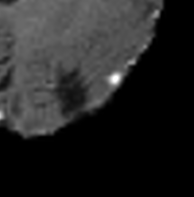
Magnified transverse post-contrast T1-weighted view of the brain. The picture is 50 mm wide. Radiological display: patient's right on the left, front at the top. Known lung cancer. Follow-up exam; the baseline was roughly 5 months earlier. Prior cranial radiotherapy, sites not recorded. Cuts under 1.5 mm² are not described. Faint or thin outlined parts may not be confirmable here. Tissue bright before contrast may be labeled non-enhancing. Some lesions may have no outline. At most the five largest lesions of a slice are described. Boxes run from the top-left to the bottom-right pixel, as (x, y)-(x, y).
There is an enhancing nodule in the left cerebellar hemisphere, measuring 3 mm. Position: box (108, 73)-(119, 84).